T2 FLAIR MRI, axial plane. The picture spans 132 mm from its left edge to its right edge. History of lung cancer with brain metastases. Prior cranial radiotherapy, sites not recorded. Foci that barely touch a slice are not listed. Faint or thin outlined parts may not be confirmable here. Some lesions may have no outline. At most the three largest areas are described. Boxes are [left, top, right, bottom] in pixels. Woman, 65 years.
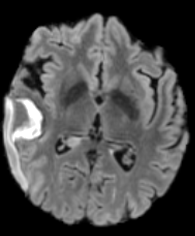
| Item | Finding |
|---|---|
| Edema 1 | 12 × 8 mm in the right temporoparietal region; box [37, 128, 49, 145] |
| Edema 2 | 6 × 3 mm in the right cerebral hemisphere; box [76, 137, 81, 146] |